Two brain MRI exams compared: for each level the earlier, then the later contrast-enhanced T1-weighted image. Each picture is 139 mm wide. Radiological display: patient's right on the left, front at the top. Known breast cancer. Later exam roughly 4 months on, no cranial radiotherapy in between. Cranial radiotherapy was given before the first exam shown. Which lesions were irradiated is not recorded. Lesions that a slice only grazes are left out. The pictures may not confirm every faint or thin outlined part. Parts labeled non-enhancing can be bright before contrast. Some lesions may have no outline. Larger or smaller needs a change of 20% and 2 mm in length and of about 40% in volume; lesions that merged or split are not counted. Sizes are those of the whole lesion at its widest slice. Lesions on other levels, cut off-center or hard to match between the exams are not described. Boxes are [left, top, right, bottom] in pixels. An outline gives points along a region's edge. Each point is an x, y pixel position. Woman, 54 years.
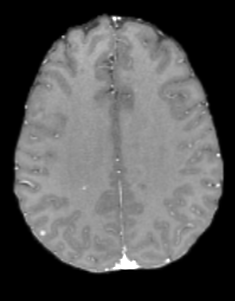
Level 1, earlier: lesion in the right parietal lobe, 4 mm, box [41, 230, 46, 236].
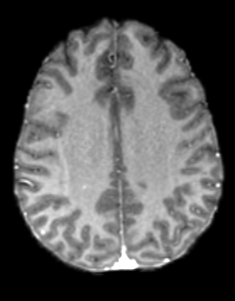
Level 1, later: the lesion in the right parietal lobe shows no clear change in size (4 mm, previously 4 mm), box [40, 230, 46, 234].
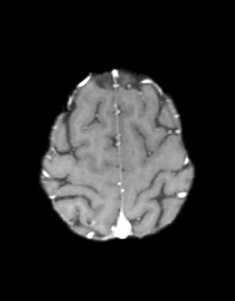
Level 2, earlier: lesion in the right parietal lobe, 8 mm, faint, outline 86,220 96,221 97,224 86,225.
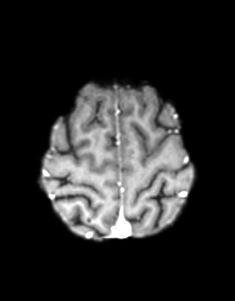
Level 2, later: the lesion in the right parietal lobe is smaller: 3 mm, previously 8 mm (volume 0.08 to 0.007 mL), box [91, 219, 95, 223].
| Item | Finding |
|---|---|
| Outlined metastases | 2 earlier, 2 later |
| Their volume | 0.11 to 0.03 mL |
| Changes | one smaller, one stable |